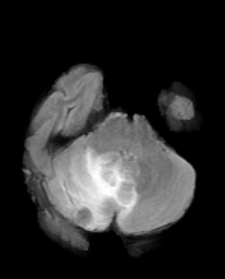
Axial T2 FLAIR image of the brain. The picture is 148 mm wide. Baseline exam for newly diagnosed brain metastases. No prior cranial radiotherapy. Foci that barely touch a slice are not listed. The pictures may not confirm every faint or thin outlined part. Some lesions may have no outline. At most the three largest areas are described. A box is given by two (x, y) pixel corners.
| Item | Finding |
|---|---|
| Edema 1 | 59 × 53 mm in the right cerebellar hemisphere; box (51, 147)-(138, 229) |